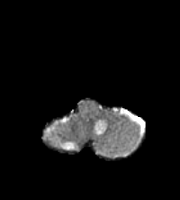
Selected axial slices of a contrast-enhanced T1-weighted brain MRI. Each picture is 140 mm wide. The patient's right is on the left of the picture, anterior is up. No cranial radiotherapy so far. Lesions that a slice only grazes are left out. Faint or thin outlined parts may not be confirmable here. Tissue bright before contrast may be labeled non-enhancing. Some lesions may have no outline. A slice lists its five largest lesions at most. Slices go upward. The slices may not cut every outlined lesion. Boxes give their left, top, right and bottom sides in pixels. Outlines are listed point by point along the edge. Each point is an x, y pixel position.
Slice 1: Enhancing mass in the right cerebellar hemisphere, 10 × 6 mm; enhancing lesion in the left cerebellar hemisphere, 13 × 10 mm.
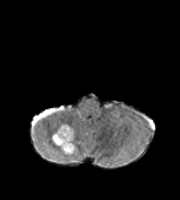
Slice 2: Enhancing mass in the right cerebellar hemisphere, 24 × 18 mm.
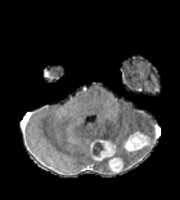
Slice 3: Enhancing mass in the left cerebellar hemisphere, 32 × 20 mm; enhancing mass in the left posterior fossa, 21 × 15 mm.
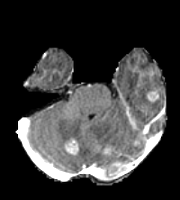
Slice 4: Enhancing metastasis in the right cerebellar hemisphere, 13 × 11 mm; enhancing mass in the left cerebellar hemisphere, 16 × 10 mm; enhancing mass in the left posterior fossa, 6 × 5 mm; enhancing metastasis in the left temporal lobe, 11 × 10 mm.
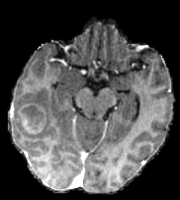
Slice 5: Lesion in the right temporal lobe, 26 × 23 mm.
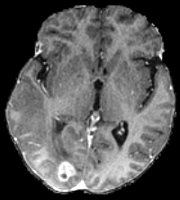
Slice 6: Enhancing metastasis in the right occipital lobe, 18 × 16 mm.
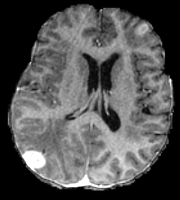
Slice 7: Metastasis in the right parieto-occipital region, 20 × 16 mm; metastasis in the left frontal lobe, 12 × 10 mm.
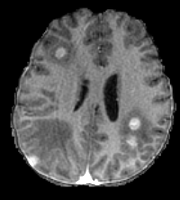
Slice 8: Enhancing metastasis in the right parieto-occipital region, 10 × 9 mm; enhancing lesion in the right frontal lobe, 10 × 8 mm; metastatic lesion in the left parietal lobe, 11 × 10 mm; metastasis in the left frontoparietal region, 11 × 10 mm.
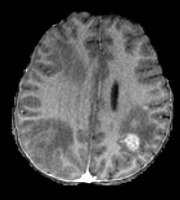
Slice 9: Metastatic lesion in the left parietal lobe, 15 × 13 mm; lesion in the left frontoparietal region, 2 mm, box left=134, top=122, right=136, bottom=125; lesion in the left frontoparietal region, 5 × 4 mm, outline (143, 105) (146, 105) (149, 109) (148, 110) (143, 110).
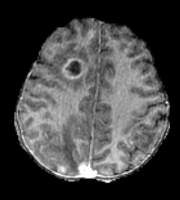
Slice 10: Enhancing metastasis in the right parieto-occipital region, 9 × 8 mm; enhancing metastasis in the right frontal lobe, 20 × 18 mm; metastasis in the right parieto-occipital region, 10 × 8 mm; enhancing metastasis in the right frontal lobe, 7 × 6 mm; metastasis in the left parietal lobe, 2 mm.
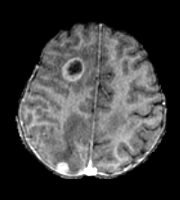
Slice 11: Metastasis in the right parieto-occipital region, 11 × 11 mm; metastasis in the right frontal lobe, 21 × 18 mm; faint lesion in the right parieto-occipital region, 3 mm, box left=83, top=166, right=85, bottom=170.
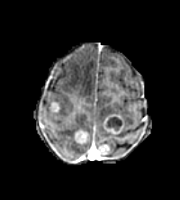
Slice 12: Metastasis in the right frontoparietal region, 10 × 8 mm; metastatic lesion in the right frontoparietal region, 13 × 12 mm; enhancing metastasis in the left parietal lobe, 10 × 10 mm; centrally non-enhancing metastasis in the left frontoparietal region, 18 × 18 mm.
Outlined metastases on these slices: 22. The largest by volume, 26 × 23 mm, is in the right temporal lobe.